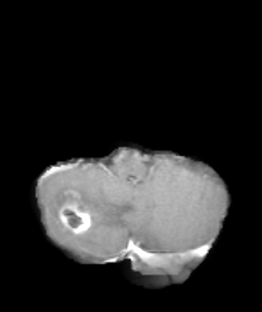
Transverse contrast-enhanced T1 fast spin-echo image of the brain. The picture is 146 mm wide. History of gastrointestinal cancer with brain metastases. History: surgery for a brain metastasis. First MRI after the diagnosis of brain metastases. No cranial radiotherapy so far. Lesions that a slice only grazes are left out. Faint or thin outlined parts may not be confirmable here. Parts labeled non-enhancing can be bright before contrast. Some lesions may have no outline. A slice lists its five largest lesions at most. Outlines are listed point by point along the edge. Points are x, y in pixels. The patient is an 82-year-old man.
Findings: There is a surgical cavity in the right cerebellar hemisphere, 22 × 20 mm on this slice. Position: outline 65,201 74,202 83,210 92,211 92,227 81,237 72,236 58,224 58,210. In the right cerebellar hemisphere there is enhancement along the surgical cavity, 26 × 12 mm in two parts. Its enhancement is faint at this level. In the picture: parts at outline 64,192 74,192 77,194 80,194 81,195 80,198 76,198 74,199 73,200 74,203 69,201 64,201 64,199 67,199 71,197 74,198 75,197 74,195 64,195 59,201 55,201 55,199 59,196 59,194 61,194 and outline 75,202 78,202 80,206 94,206 98,211 98,219 92,219 92,212 90,210 81,210 76,206.
Impression: Enhancing tissue at the cavity margin in the right cerebellar hemisphere.